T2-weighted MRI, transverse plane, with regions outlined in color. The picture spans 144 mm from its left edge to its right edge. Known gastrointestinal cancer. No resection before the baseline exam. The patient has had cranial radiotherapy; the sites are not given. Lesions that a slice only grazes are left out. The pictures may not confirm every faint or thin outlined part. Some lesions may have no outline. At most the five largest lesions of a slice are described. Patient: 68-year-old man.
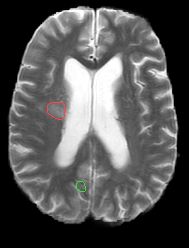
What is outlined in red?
Edema, covering 1.3 cm² of this slice.
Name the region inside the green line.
A metastasis, 8 × 7 mm, lies in the right parietal lobe.